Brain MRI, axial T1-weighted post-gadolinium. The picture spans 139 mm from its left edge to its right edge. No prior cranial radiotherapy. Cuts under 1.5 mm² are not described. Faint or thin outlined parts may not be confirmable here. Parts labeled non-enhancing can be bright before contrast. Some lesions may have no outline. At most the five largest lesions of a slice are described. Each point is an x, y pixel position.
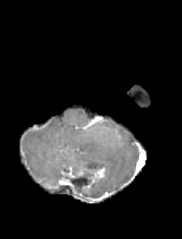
Postoperative cavity in the left cerebellar hemisphere, 32 × 16 mm. Position: (86, 180). In the cerebellum near the midline there is enhancing tissue at the cavity margin, 8 × 5 mm. Position: (70, 169). In the left medial cerebellum there is enhancing tissue at the cavity margin, 3 mm. Its enhancement is faint at this level. Position: (80, 153). Enhancing tissue at the cavity margin, 11 mm long and up to 3 mm thick, lies in the left cerebellar hemisphere. Location in the picture: (99, 169).